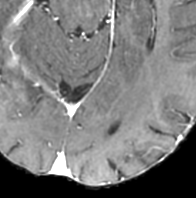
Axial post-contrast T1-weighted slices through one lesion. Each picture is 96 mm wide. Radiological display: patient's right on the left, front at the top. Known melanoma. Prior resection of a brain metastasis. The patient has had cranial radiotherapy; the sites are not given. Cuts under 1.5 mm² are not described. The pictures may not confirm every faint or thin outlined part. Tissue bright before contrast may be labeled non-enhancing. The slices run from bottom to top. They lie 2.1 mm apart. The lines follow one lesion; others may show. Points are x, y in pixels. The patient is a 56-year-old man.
Slice 1: the lesion has no outline here.
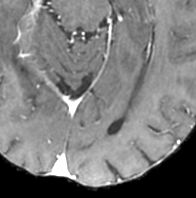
Slice 2: 6 × 5 mm, with a part labeled non-enhancing, (116, 150).
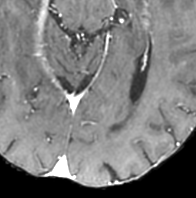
Slice 3: 6 × 6 mm, with a part labeled non-enhancing, (116, 151).
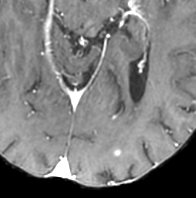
Slice 4: 6 × 6 mm, with a part labeled non-enhancing, (116, 151).
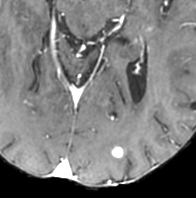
Slice 5: 8 × 7 mm, with a part labeled non-enhancing, (117, 151).
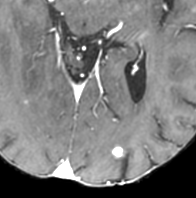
Slice 6: 8 × 8 mm, with a part labeled non-enhancing, (118, 151).
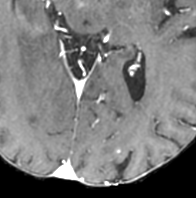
Slice 7: 5 × 4 mm, with a part labeled non-enhancing, (118, 151).
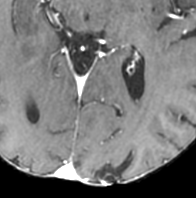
Slice 8: the lesion has no outline here.
Findings: There is a metastasis in the left parieto-occipital region. It measures 8 × 8 mm in the axial plane and 15 mm in total height, with a volume of 0.33 mL. The part labeled non-enhancing makes up 84% of its volume.